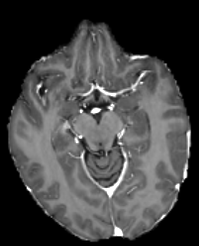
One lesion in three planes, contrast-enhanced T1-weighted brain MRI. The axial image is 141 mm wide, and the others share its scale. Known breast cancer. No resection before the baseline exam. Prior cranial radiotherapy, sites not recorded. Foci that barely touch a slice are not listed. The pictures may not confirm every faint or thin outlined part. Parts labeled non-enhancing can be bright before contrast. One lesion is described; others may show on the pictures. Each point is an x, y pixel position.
Axial: 9 × 2 mm, (186, 168).
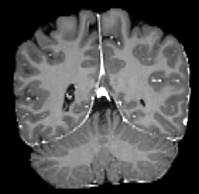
Coronal: 3 mm, (186, 119).
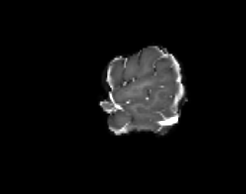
Sagittal: 8 × 3 mm, (177, 117).
- There is a metastatic lesion in the left temporal region.
- It measures 9 × 2 mm in the axial plane and 4 mm in total height, with a volume of 0.02 mL.